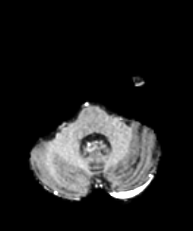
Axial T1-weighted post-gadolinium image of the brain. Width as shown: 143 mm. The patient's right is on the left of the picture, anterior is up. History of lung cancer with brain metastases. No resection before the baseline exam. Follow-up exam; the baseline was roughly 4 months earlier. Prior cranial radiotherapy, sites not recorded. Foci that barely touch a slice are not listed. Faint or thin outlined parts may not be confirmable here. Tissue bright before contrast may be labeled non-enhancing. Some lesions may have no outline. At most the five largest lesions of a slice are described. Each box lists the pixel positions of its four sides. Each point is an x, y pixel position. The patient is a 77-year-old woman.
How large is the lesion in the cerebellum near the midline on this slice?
About 8 × 6 mm.
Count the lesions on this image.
One: 8 × 6 mm in the cerebellum near the midline.
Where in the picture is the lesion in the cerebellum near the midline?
Box left=87, top=143, right=96, bottom=152.